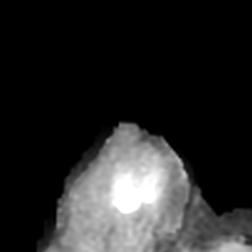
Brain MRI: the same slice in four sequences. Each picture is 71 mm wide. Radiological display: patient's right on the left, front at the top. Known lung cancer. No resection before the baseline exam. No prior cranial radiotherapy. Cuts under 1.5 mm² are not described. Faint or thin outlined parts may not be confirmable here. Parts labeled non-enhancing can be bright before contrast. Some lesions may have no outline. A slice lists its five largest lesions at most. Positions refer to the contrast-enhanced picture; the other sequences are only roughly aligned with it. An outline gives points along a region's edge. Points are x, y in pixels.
Unenhanced T1-weighted image.
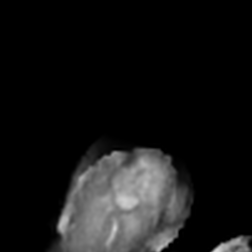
T2-weighted image.
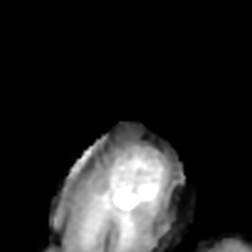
FLAIR image.
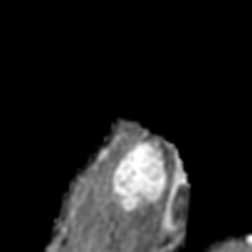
Post-contrast T1-weighted image.
In the right temporal lobe there is a metastatic lesion, 22 × 16 mm. It has a part labeled non-enhancing. Surrounding edema measures 33 × 21 mm on this slice. In the picture: outline 139,140 161,151 169,181 158,203 123,217 110,205 113,169.